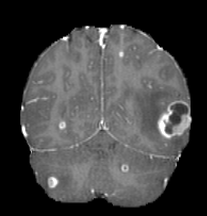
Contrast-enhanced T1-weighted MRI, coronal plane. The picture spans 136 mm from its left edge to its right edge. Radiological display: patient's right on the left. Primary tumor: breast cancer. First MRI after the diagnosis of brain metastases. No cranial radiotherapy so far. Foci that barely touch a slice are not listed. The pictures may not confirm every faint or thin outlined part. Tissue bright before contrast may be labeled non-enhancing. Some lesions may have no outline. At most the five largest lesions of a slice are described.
Five metastases lie at this level. A metastasis in the right cerebellar hemisphere measures 9 × 8 mm. There is a metastasis in the right temporo-occipital region, measuring 7 × 6 mm. An enhancing nodule, 5 × 5 mm, lies in the left parietal lobe. In the left cerebellar hemisphere there is an enhancing lesion, 7 × 6 mm. In the left temporoparietal region there is a centrally non-enhancing metastasis, 28 × 21 mm. A rim of enhancement surrounds a non-enhancing core.